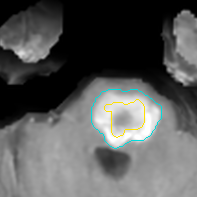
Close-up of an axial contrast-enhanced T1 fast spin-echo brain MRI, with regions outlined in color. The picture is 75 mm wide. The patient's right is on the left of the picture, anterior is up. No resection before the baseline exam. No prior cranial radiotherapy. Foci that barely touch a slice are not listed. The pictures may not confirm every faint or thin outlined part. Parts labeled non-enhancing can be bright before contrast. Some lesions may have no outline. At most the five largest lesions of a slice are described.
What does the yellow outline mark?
The non-enhancing core, 16 × 16 mm.
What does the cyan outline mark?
An enhancing metastasis in the brainstem measures 27 × 22 mm. It enhances as a rim around a non-enhancing center.